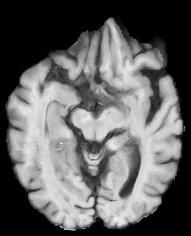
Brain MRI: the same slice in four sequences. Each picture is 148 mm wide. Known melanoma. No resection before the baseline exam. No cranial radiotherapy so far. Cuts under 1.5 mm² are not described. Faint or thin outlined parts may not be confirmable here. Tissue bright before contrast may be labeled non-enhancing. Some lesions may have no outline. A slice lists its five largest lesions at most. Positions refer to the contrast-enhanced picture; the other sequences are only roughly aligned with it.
Unenhanced T1-weighted image.
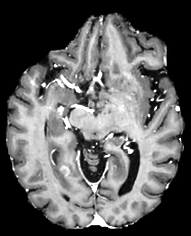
Post-contrast T1-weighted image.
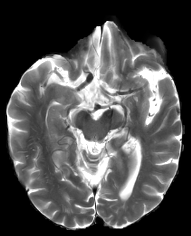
T2-weighted image.
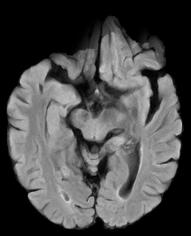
FLAIR image.
A metastasis, 10 × 8 mm, lies in the right occipital lobe.